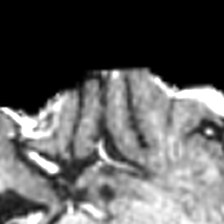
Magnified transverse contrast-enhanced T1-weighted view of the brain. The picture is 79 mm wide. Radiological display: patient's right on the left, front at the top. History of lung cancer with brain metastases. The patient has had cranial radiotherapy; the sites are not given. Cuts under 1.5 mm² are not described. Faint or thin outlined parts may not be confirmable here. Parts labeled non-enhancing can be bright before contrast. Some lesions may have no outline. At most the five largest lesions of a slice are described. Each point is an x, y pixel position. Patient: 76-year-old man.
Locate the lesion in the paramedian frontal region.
(116, 74).
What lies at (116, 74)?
There is an enhancing lesion in the paramedian frontal region, measuring 4 mm.
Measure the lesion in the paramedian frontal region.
About 4 mm.